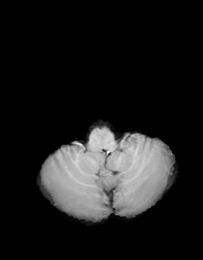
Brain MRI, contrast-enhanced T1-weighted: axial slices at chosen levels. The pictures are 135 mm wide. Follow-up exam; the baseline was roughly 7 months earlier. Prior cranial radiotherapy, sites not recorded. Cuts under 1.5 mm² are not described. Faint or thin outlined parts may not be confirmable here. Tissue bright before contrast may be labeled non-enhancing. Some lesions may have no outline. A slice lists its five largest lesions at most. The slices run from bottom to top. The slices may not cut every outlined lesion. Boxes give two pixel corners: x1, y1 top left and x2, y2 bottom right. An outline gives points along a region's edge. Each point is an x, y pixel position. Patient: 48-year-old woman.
Slice 1: No metastasis recorded here.
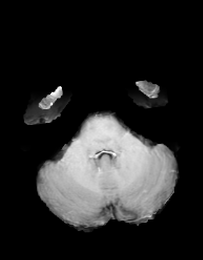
Slice 2: Poorly enhancing lesion in the left cerebellar hemisphere, 3 mm, box x1=143 y1=190 x2=147 y2=192.
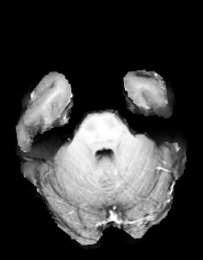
Slice 3: No metastasis recorded here.
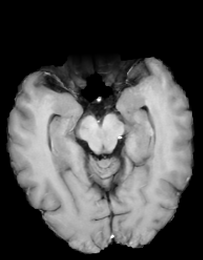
Slice 4: No metastasis is outlined at this level.
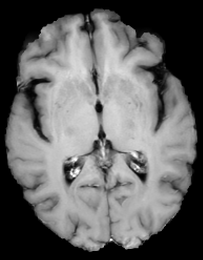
Slice 5: No lesion marked on this slice.
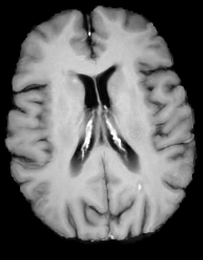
Slice 6: Lesion in the right cerebral hemisphere, 2 mm, box x1=74 y1=80 x2=77 y2=82; poorly enhancing lesion in the left parietal lobe, 4 mm, box x1=137 y1=184 x2=142 y2=190.
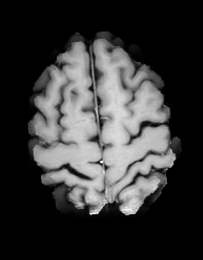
Slice 7: No metastasis is outlined at this level.
Number of metastases: three; total tumor volume 0.05 mL. The largest by volume lies in the left parietal lobe and measures 4 mm. Two lie above the tentorium and one below it.